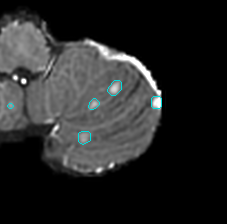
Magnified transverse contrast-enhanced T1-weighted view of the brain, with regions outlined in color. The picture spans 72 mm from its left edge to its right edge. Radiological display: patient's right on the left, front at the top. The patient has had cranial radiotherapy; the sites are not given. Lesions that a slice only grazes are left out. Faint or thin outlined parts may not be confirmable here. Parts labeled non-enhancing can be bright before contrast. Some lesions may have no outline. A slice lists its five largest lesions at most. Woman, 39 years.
Cyan: tumor.
Findings: In the cerebellum near the midline there is an enhancing lesion, 2 mm. There is a metastasis in the left cerebellar hemisphere, measuring 4 mm. There is an enhancing nodule in the left cerebellar hemisphere, measuring 4 mm. An enhancing nodule in the left cerebellar hemisphere measures 5 × 4 mm. At the surface of the left cerebellar hemisphere there is an enhancing metastasis, 4 mm.